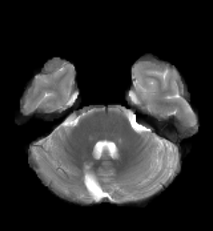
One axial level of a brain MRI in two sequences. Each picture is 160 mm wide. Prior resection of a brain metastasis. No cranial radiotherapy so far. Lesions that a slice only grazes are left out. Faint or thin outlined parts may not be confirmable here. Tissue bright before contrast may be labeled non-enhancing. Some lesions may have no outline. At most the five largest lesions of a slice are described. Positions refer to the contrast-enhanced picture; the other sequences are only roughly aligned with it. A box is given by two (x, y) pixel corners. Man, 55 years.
T2-weighted image.
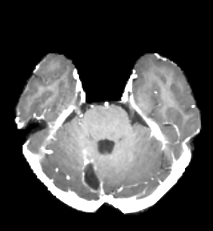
Contrast-enhanced T1-weighted image.
- Postoperative cavity in the right cerebellar hemisphere, 38 × 16 mm. T2/FLAIR-bright signal of 10 × 3 mm, edema or treatment change, borders it. Position: box (81, 149)-(104, 197).
- On the right there is a faint lesion, 6 × 5 mm. Location in the picture: box (74, 108)-(81, 114).